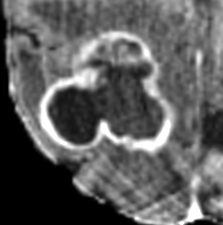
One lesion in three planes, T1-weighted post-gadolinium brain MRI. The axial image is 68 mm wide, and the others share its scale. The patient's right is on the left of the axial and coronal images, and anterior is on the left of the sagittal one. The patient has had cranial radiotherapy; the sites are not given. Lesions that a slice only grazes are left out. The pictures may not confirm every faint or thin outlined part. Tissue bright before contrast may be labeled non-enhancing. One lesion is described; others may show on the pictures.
Axial: 42 × 41 mm.
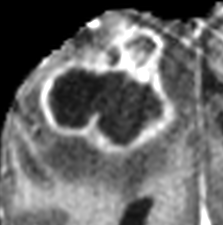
Coronal: 44 × 36 mm.
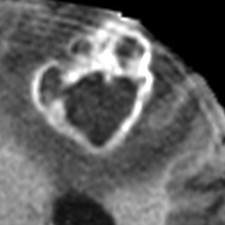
Sagittal: 42 × 37 mm.
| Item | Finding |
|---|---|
| Lesion | ring-enhancing metastasis in the right frontoparietal region |
| Size | 42 × 41 mm axial, 41 mm high, 27 mL |
| Non-enhancing core | 34% |